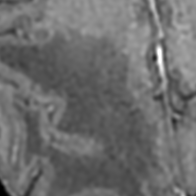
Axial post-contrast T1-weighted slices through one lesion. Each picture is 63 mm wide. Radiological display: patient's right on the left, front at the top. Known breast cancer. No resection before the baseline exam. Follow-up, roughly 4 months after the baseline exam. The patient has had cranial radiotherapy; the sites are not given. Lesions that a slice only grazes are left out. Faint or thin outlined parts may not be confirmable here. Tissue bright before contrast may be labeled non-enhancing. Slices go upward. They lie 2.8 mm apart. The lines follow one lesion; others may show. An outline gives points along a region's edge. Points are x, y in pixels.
Slice 1: the lesion has no outline here.
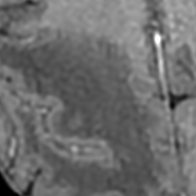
Slice 2: 6 × 4 mm, faint, outline (77, 111) (81, 113) (81, 123) (78, 127) (71, 129) (69, 122) (76, 115).
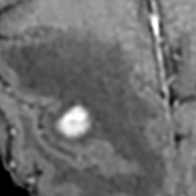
Slice 3: 13 × 11 mm, outline (79, 102) (92, 113) (94, 125) (85, 137) (66, 140) (56, 132) (54, 123) (66, 108).
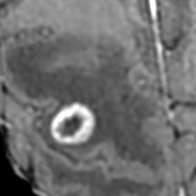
Slice 4: 16 × 14 mm, with a non-enhancing core, outline (75, 99) (92, 107) (97, 128) (87, 145) (61, 147) (46, 125) (61, 107).
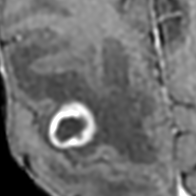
Slice 5: 17 × 16 mm, with a non-enhancing core, outline (66, 99) (82, 99) (99, 126) (78, 150) (58, 150) (46, 137) (49, 118).
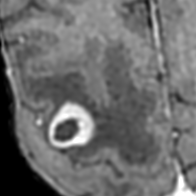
Slice 6: 16 × 16 mm, with a non-enhancing core, outline (66, 99) (86, 107) (97, 130) (89, 145) (58, 150) (46, 139) (46, 125).
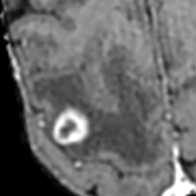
Slice 7: 13 × 12 mm, with a non-enhancing core, outline (68, 104) (90, 120) (90, 135) (80, 145) (57, 145) (51, 135) (54, 119).
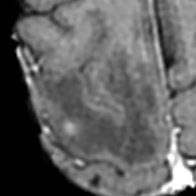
Slice 8: 6 × 4 mm, outline (66, 119) (76, 123) (78, 127) (76, 136) (65, 132).
- The images show an enhancing metastasis in the right frontoparietal region.
- Overall size: 17 × 16 mm axially, 18 mm craniocaudally; volume 2.2 mL.
- The non-enhancing core makes up 21% of its volume.